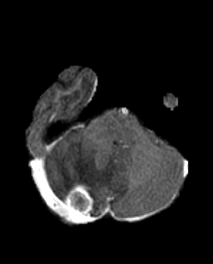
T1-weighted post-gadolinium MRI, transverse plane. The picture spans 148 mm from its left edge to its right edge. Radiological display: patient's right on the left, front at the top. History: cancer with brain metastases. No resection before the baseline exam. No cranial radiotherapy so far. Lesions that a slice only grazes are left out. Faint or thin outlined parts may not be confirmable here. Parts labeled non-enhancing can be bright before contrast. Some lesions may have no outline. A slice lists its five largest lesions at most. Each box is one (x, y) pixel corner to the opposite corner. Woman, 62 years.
- An enhancing lesion in the right cerebellar hemisphere measures 25 × 22 mm. It enhances as a rim around a non-enhancing center. In the picture: box (64, 182) to (94, 217).